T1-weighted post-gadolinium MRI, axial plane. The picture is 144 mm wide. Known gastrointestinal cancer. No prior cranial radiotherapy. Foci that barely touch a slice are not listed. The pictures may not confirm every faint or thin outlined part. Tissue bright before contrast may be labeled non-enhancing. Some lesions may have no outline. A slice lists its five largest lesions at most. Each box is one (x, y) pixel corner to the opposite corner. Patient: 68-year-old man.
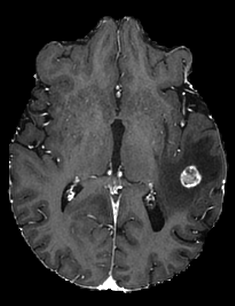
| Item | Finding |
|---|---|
| Lesion 1 | enhancing lesion in the left temporal lobe, 15 × 14 mm, small non-enhancing parts; box (180, 165) to (203, 188) |